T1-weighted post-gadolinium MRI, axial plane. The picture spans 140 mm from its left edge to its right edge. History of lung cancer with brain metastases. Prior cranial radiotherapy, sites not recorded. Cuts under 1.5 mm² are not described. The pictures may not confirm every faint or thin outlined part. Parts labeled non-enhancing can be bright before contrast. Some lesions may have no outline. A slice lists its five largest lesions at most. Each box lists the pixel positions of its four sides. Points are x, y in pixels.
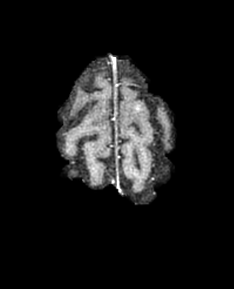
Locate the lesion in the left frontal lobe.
Box left=135, top=104, right=141, bottom=112.
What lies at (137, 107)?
An enhancing lesion, 5 mm, lies in the left frontal lobe.